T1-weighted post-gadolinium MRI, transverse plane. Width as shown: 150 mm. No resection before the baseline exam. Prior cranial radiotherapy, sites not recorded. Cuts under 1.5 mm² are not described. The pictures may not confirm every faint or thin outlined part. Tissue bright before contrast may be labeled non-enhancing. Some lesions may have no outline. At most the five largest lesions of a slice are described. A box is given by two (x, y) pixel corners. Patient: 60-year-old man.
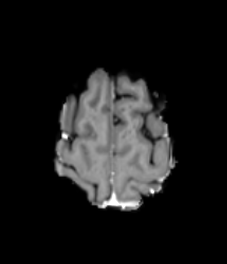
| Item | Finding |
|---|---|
| Lesion 1 | sheet-like enhancing lesion over the right frontoparietal region, 25 × 8 mm; box (56, 139)-(67, 177) |
| Lesion 2 | plaque-like enhancing deposit over the right frontal region, 2 mm, faint; box (61, 110)-(64, 113) |
| Lesion 3 | sheet-like enhancing lesion over the left cerebral hemisphere, 13 mm long and up to 4 mm thick; box (122, 201)-(141, 209) |